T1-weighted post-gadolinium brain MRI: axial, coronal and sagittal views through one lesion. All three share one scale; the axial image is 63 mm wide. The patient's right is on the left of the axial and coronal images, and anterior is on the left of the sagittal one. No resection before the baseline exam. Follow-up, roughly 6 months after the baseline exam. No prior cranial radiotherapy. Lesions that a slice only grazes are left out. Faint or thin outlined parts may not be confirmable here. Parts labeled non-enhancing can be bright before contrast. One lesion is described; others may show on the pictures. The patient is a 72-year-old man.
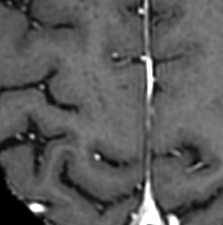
Axial: 10 × 2 mm.
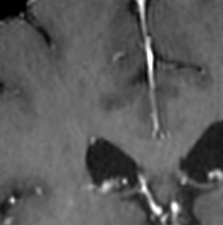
Coronal: 7 × 2 mm.
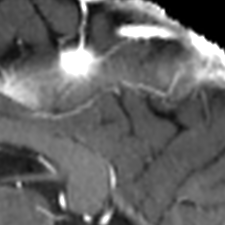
Sagittal: 11 × 11 mm.
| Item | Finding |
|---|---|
| Lesion | enhancing lesion in the paramedian frontoparietal region |
| Size | 10 × 2 mm axial, 8 mm high, 0.07 mL |